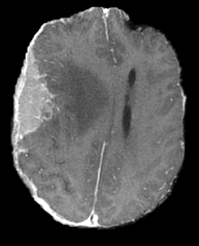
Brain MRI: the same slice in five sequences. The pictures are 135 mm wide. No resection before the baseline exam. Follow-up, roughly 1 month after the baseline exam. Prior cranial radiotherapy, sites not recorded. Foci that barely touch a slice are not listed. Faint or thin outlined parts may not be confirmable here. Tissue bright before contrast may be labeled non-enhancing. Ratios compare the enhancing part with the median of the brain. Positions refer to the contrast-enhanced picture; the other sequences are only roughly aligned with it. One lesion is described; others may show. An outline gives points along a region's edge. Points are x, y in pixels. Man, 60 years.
T1-weighted post-gadolinium image.
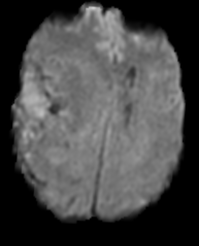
Diffusion-weighted image.
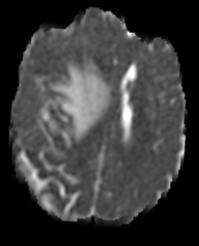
ADC map.
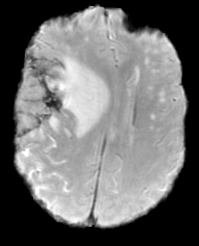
Susceptibility-weighted image.
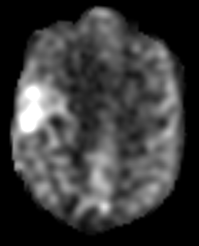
ASL perfusion image.
There is a thin, surface-based enhancing metastasis over the right cerebral hemisphere, measuring 149 mm from end to end in four parts. It has a part labeled non-enhancing. Location in the picture: largest parts at outline (42, 26) (32, 51) (40, 81) (54, 103) (54, 116) (49, 121) (35, 123) (45, 131) (48, 142) (38, 138) (34, 143) (25, 144) (24, 138) (30, 133) (19, 139) (17, 143) (21, 144) (22, 151) (19, 166) (24, 176) (36, 186) (37, 197) (68, 225) (54, 220) (32, 198) (15, 170) (12, 156) (15, 85) (26, 64) (29, 43) and outline (24, 162) (27, 163) (25, 165) (24, 166) (24, 168) (22, 168) (22, 165) (24, 164) and outline (91, 7) (94, 7) (92, 11) (87, 11) (87, 9). The ADC of the enhancing part is about 1.0 times that of brain. The ASL signal of the enhancing part is about 1.2 times that of brain.